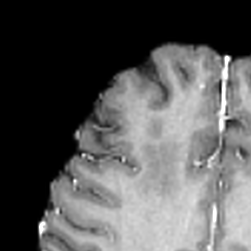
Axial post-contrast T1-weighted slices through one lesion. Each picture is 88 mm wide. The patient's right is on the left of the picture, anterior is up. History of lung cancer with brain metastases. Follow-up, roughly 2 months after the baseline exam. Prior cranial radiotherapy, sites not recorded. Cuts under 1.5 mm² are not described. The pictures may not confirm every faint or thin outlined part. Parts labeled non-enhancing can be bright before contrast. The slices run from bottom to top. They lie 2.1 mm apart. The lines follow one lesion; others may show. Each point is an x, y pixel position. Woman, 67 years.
Slice 1: the lesion has no outline here.
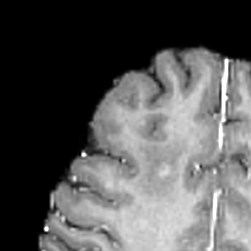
Slice 2: 7 × 6 mm, faint, (163, 169).
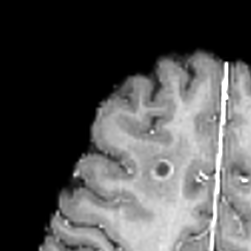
Slice 3: 9 × 8 mm, with a non-enhancing core, (163, 169).
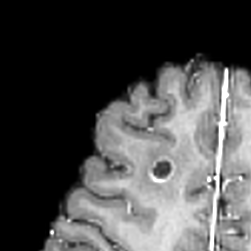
Slice 4: 12 × 10 mm, with a non-enhancing core, (162, 170).
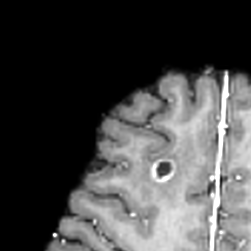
Slice 5: 12 × 10 mm, with a non-enhancing core, (163, 169).
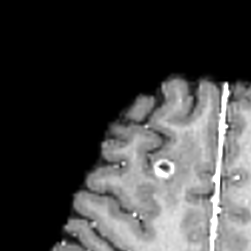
Slice 6: 9 × 8 mm, with a non-enhancing core, (163, 169).
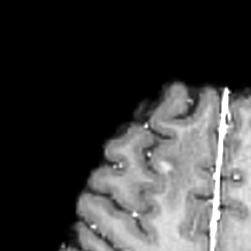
Slice 7: 6 × 5 mm, (165, 167).
- The images show an enhancing metastasis in the right frontal lobe.
- It measures 12 × 10 mm in the axial plane and 12 mm in total height, with a volume of 0.60 mL.
- The non-enhancing core makes up 24% of its volume.